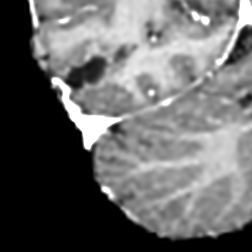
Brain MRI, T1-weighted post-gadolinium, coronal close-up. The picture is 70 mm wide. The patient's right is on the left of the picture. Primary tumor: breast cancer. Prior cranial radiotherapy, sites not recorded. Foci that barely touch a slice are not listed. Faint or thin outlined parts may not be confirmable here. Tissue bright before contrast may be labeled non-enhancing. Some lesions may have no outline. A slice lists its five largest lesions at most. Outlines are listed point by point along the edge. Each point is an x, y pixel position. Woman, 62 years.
{"cavity": "in the right temporal lobe, 14 × 8 mm; outline 92,55 105,56 107,66 103,77 96,85 85,82 82,88 70,90 65,84 65,76 74,65 85,64", "lesion 1": "enhancement along the surgical cavity in the right temporal lobe, 8 × 4 mm, faint; outline 92,47 99,47 105,52 109,52 112,61 107,63 102,55 94,55 90,60 84,60 86,50"}